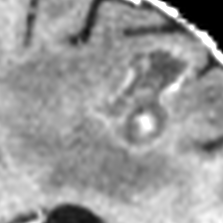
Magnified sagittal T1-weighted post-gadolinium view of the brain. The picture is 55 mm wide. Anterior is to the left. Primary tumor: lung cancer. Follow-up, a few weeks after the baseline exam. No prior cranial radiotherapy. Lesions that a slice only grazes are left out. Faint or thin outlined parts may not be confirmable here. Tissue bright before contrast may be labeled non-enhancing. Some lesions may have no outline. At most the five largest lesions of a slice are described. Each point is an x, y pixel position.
- There is a surgical cavity in the right parietal lobe, 35 × 22 mm on this slice. Position: (143, 117).
- Enhancing tissue at the cavity margin, 20 × 10 mm in three parts, lies in the right parietal lobe. In the picture: parts at (129, 77) and (146, 64) and (178, 85).